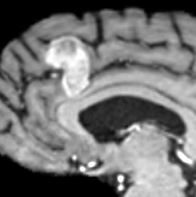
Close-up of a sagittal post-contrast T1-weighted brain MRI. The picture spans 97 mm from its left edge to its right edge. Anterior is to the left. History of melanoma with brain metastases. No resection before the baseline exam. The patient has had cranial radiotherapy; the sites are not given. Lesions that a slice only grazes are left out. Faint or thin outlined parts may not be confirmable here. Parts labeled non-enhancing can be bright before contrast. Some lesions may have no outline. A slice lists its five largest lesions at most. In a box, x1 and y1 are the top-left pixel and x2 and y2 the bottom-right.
- A metastasis in the left frontal lobe measures 31 × 21 mm. It has a part labeled non-enhancing. Location in the picture: box x1=45 y1=35 x2=89 y2=98.